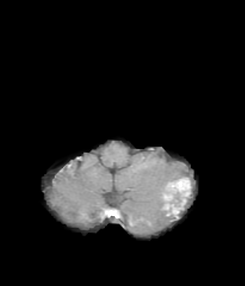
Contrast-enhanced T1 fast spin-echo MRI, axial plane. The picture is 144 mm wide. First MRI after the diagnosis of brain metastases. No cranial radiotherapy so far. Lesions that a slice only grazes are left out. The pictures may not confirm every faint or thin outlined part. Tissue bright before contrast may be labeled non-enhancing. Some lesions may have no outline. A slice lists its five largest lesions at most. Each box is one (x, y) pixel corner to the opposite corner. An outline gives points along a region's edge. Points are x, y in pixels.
A lesion, 2 mm, lies in the left cerebellar hemisphere. It barely stands out from the surrounding brain here. In the picture: box (137, 219) to (139, 222). There is an enhancing lesion in the left cerebellar hemisphere, measuring 28 × 18 mm. A non-enhancing core lies within it. In the picture: outline 184,175 188,175 192,181 192,198 189,205 188,207 185,207 185,210 183,210 178,217 172,215 165,217 164,215 169,212 161,211 160,207 162,205 169,207 170,205 169,201 167,199 163,199 163,189 167,183.